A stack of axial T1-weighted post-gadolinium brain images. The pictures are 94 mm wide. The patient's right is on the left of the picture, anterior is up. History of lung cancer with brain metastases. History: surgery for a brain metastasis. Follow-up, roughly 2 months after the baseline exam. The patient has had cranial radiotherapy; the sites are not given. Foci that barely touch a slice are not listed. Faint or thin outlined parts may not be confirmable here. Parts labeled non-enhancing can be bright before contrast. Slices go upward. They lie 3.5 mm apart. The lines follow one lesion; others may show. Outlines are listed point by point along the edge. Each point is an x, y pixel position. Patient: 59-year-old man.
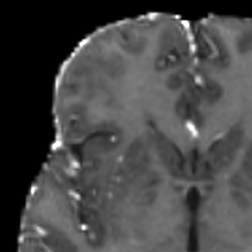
Slice 1: the lesion has no outline here.
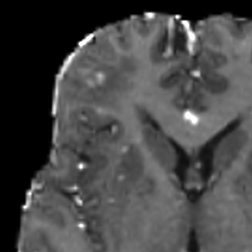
Slice 2: 9 × 6 mm, outline 96,71 102,71 107,76 106,82 102,86 87,87 86,81 92,80.
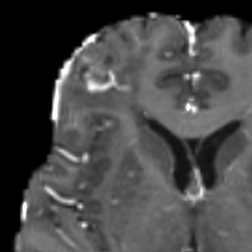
Slice 3: 20 mm long and up to 4 mm thick, outline 89,61 99,64 98,69 90,72 88,78 88,81 92,86 100,86 103,82 106,82 108,80 108,70 112,69 121,82 131,83 131,93 124,94 120,90 114,89 108,90 104,94 88,93 86,75 89,71.
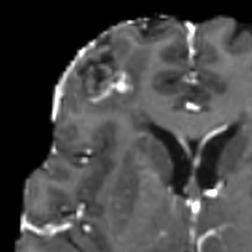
Slice 4: 18 mm long and up to 6 mm thick, outline 114,71 125,71 131,75 133,81 131,93 120,94 116,90 108,99 98,103 90,101 91,95 105,93 109,82 117,81.
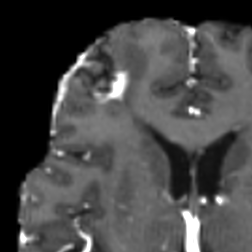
Slice 5: 16 mm long and up to 6 mm thick, outline 118,66 122,69 127,69 125,95 121,101 115,99 100,103 100,99 104,99 112,91 114,71.
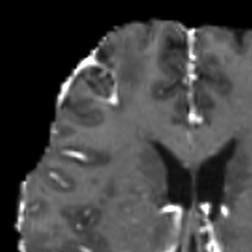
Slice 6: 9 × 5 mm, outline 115,82 118,83 118,102 102,102 102,99 106,99 112,93 112,86.
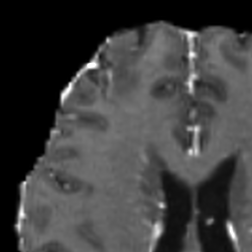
Slice 7: the lesion has no outline here.
{"lesion": "enhancing tissue at the cavity margin in the right frontal lobe", "size": "20 mm in the axial plane and 17 mm in height, 1.1 mL"}